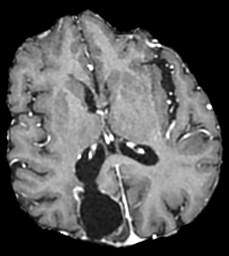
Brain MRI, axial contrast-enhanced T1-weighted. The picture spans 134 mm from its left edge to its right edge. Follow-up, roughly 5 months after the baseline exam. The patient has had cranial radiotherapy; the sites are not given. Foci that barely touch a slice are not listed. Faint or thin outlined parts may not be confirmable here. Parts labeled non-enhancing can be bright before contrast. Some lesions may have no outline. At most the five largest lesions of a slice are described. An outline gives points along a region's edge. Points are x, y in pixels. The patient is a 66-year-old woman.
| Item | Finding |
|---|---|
| Cavity | in the right parieto-occipital region, 38 × 28 mm; outline 84,182 96,182 100,191 118,198 125,211 121,230 97,245 85,240 78,222 78,192 84,189 |
| Lesion 1 | enhancing tissue at the cavity margin in the right parieto-occipital region, 19 × 12 mm in two parts; parts at outline 79,186 84,187 84,191 78,194 81,202 78,206 78,203 73,196 73,189 and outline 102,190 104,190 105,192 104,193 102,193 |